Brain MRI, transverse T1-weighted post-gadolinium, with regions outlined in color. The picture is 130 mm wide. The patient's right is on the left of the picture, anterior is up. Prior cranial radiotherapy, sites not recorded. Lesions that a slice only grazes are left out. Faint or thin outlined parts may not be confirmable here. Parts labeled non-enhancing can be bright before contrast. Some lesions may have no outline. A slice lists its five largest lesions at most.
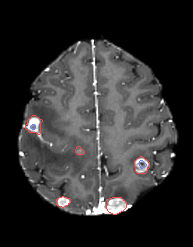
Red: tumor; blue: non-enhancing core.
Five metastases lie at this level. An enhancing metastasis in the right frontoparietal region measures 13 × 12 mm. It is partly non-enhancing. There is an enhancing nodule in the right parietal lobe, measuring 9 × 7 mm. In the right frontoparietal region there is an enhancing metastasis, 6 × 4 mm. There is an enhancing lesion in the left parieto-occipital region, measuring 13 × 11 mm. In the left parietal lobe there is a metastasis, 11 × 10 mm. Its center does not enhance.